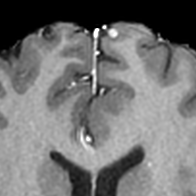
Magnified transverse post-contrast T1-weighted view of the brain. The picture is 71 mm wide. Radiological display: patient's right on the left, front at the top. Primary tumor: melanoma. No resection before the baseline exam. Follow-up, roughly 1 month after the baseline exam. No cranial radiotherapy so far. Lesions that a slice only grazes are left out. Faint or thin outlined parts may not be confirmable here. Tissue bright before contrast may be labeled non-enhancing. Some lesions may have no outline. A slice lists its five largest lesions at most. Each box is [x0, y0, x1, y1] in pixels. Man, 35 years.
Findings: In the paramedian frontal region there is a metastasis, 4 mm. Position: box [108, 28, 118, 36].
Impression: Enhancing nodule in the paramedian frontal region.